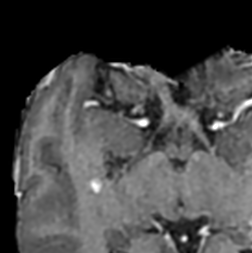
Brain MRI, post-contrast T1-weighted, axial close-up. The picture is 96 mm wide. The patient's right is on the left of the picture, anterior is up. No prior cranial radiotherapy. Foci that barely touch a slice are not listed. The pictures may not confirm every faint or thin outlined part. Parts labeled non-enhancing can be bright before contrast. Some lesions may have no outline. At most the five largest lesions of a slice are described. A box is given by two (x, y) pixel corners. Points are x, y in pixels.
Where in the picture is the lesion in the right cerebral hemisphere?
Box (90, 179)-(102, 197).
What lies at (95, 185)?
There is an enhancing metastasis in the right cerebral hemisphere, measuring 7 × 5 mm. Its center does not enhance.